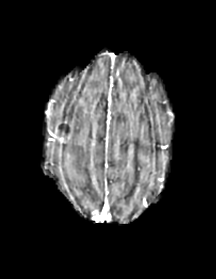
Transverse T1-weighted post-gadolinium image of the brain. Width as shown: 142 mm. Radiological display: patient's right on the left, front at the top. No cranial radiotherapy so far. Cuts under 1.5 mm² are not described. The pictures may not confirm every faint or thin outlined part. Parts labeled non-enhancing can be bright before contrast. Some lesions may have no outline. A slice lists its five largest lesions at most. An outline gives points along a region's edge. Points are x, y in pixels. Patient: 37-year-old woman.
In the right frontal lobe there is a ring-enhancing metastasis, 15 × 13 mm. It is ring-enhancing. In the picture: outline 59,121 67,121 73,128 72,137 68,140 67,136 66,143 60,143 54,134 54,127.